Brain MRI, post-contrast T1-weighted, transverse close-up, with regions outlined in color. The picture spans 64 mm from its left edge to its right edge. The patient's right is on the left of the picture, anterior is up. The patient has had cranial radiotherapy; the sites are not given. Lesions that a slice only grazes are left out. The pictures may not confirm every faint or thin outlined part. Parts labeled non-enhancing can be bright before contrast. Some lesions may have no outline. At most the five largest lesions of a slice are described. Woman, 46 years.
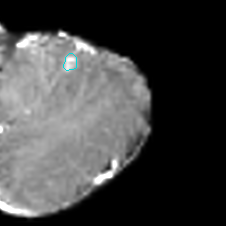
Cyan: tumor.
An enhancing metastasis, 5 mm, lies in the left cerebellar hemisphere.